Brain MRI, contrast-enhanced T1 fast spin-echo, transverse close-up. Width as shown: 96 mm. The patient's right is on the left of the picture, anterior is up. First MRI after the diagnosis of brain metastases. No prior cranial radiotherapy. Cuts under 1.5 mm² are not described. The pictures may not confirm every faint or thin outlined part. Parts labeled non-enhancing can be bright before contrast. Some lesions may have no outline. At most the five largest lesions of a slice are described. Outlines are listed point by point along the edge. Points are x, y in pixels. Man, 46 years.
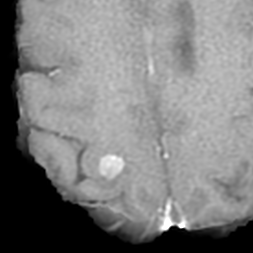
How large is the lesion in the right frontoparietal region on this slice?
About 11 × 10 mm.
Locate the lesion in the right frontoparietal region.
Outline 108,149 119,149 125,159 121,172 116,175 108,175 101,170 101,156.